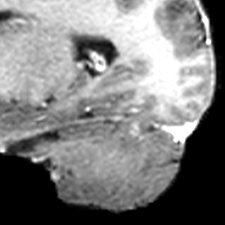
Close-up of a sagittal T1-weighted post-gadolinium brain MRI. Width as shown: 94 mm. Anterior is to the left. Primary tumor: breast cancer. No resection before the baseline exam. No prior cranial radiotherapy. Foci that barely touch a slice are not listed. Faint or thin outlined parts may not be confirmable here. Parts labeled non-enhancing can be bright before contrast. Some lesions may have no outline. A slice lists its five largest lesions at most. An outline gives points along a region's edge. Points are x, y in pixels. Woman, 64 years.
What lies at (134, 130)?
There is an enhancing metastasis near the tentorium on the right, measuring 8 × 6 mm.
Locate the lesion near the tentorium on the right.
Outline 134,120 139,121 139,127 142,129 142,134 133,138 129,135 129,126 131,124 130,122.
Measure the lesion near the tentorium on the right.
About 8 × 6 mm.